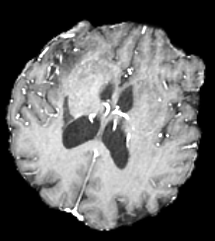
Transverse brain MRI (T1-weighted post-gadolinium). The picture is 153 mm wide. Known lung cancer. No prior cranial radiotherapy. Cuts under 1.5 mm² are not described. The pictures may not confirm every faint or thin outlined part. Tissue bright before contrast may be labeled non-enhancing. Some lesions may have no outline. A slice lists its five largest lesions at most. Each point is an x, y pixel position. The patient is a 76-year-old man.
{"cavity": "in the right cerebral hemisphere, 21 × 12 mm; (63, 65)", "lesion 1": "enhancement along the surgical cavity in the right cerebral hemisphere, 3 mm; (57, 55)"}